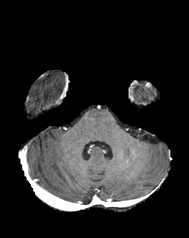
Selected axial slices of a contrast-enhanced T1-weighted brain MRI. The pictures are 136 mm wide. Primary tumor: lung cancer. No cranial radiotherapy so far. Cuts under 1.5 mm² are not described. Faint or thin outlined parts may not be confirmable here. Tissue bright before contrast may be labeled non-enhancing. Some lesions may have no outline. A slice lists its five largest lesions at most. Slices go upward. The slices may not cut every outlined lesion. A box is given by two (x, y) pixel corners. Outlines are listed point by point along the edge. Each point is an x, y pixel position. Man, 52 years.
Slice 1: No metastasis recorded here.
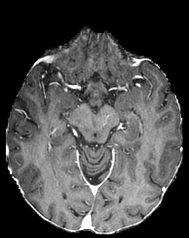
Slice 2: No metastasis recorded here.
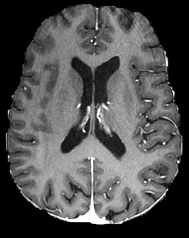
Slice 3: No lesion marked on this slice.
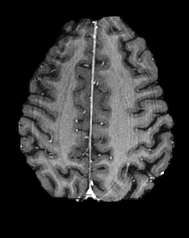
Slice 4: No metastasis recorded here.
Findings: No enhancing metastasis is recorded on this study.